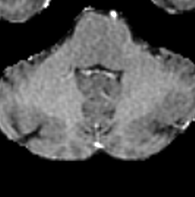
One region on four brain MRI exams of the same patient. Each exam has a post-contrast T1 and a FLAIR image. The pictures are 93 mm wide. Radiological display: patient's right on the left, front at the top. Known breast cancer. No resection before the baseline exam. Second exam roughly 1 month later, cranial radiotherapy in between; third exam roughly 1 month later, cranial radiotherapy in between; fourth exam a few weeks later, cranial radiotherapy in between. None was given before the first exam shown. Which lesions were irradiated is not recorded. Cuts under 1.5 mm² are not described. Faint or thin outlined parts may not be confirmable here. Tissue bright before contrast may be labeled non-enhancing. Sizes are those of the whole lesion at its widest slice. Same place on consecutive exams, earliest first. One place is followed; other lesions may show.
First exam: no lesion outlined at this place.
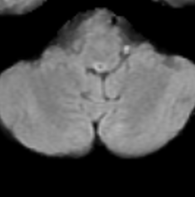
First exam, FLAIR image.
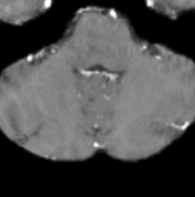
Second exam: no lesion outlined at this place.
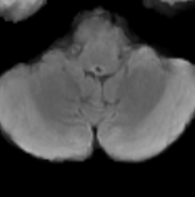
Second exam, FLAIR image.
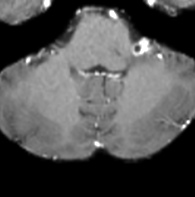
Third exam: 11 × 8 mm, 0.22 mL.
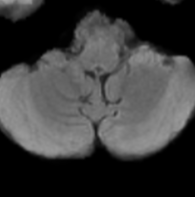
Third exam, FLAIR: no edema outlined at this level.
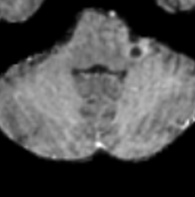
Fourth exam: 14 × 10 mm, 0.36 mL.
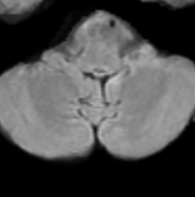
Fourth exam, FLAIR: no edema outlined at this level.
A lesion in the left cerebellar hemisphere is followed. On the second exam, it has no outline yet. On the third exam, it has newly appeared (11 mm). On the fourth exam, it has grown from 11 to 14 mm (volume 0.22 to 0.36 mL).